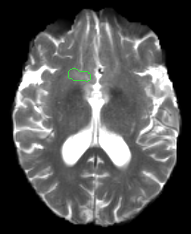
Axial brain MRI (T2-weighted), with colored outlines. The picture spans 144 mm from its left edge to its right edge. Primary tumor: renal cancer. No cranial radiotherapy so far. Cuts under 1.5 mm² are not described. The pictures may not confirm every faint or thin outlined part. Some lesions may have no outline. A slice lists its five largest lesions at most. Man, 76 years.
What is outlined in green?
T2-bright signal (edema), covering 1.0 cm² of this slice.